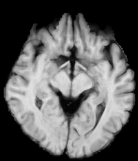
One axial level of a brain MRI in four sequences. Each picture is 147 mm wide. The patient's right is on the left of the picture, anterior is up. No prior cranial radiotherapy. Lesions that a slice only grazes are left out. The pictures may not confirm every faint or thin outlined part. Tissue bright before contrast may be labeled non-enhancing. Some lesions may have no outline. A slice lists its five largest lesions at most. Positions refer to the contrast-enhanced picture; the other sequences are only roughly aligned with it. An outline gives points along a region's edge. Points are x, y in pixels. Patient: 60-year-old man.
Pre-contrast T1-weighted image.
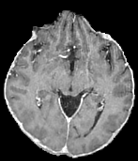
T1-weighted post-gadolinium image.
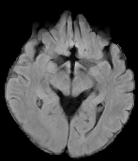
FLAIR image.
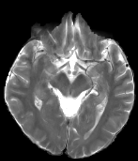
T2-weighted image.
On both sides of the midline there is a plaque-like enhancing deposit, 147 mm from end to end in four parts. In the picture: largest parts at (5, 92) and outline (128, 118) (128, 121) (125, 125) (123, 126) (123, 128) (119, 131) (116, 137) (114, 138) (114, 140) (113, 140) (107, 147) (105, 147) (93, 154) (87, 155) (86, 156) (79, 156) (78, 158) (72, 158) (71, 156) (68, 156) (68, 154) (84, 154) (85, 153) (91, 152) (97, 148) (100, 148) (101, 145) (104, 145) (110, 137) (112, 136) (112, 132) (113, 132) (114, 130) (117, 130) (118, 128) (127, 120) and outline (127, 62) (130, 65) (130, 67) (134, 72) (134, 83) (135, 84) (135, 88) (134, 89) (134, 94) (135, 95) (135, 99) (134, 100) (134, 106) (132, 108) (132, 113) (130, 115) (130, 117) (128, 117) (128, 112) (130, 109) (130, 105) (132, 104) (132, 98) (131, 96) (132, 95) (132, 89) (130, 84) (130, 81) (132, 79) (132, 78) (131, 77) (131, 71) (128, 69).